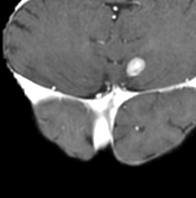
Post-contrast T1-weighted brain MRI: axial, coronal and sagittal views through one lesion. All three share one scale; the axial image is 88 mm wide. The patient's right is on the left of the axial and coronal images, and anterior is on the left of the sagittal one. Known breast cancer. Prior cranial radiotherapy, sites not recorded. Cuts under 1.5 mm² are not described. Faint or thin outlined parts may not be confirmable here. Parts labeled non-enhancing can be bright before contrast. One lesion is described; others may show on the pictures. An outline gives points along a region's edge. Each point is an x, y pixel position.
Axial: 11 × 9 mm, outline (134, 57) (141, 57) (146, 61) (146, 66) (138, 78) (130, 78) (125, 73) (125, 67).
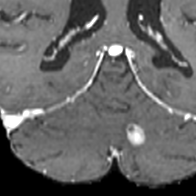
Coronal: 12 × 9 mm, outline (130, 122) (143, 126) (146, 134) (144, 145) (132, 146) (126, 138) (124, 129).
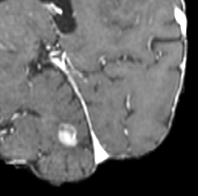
Sagittal: 13 × 10 mm, outline (61, 122) (68, 122) (78, 130) (77, 147) (59, 143) (56, 126).
{"lesion": "enhancing lesion in the left cerebellar hemisphere", "size": "11 × 9 mm axial, 12 mm high, 0.52 mL"}